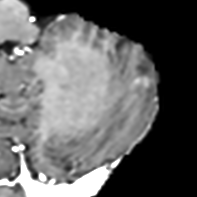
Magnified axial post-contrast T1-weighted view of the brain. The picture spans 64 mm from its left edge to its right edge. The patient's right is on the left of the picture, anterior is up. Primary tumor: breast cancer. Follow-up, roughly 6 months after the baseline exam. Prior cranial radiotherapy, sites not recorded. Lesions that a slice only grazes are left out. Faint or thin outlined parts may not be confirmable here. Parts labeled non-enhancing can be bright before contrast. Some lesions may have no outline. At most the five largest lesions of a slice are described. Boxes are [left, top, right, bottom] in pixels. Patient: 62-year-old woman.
In the left cerebellar hemisphere there is an enhancing nodule, 5 mm. In the picture: box [134, 77, 148, 84].